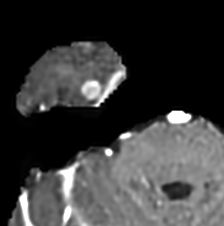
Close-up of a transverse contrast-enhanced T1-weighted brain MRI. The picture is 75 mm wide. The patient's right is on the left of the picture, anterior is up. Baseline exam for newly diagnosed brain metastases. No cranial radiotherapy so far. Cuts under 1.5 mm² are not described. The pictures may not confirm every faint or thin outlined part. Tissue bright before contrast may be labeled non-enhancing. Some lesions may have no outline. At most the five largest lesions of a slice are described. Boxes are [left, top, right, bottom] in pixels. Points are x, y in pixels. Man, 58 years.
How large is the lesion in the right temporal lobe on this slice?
About 8 × 7 mm.
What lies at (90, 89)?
An enhancing nodule, 8 × 7 mm, lies in the right temporal lobe.